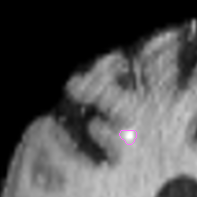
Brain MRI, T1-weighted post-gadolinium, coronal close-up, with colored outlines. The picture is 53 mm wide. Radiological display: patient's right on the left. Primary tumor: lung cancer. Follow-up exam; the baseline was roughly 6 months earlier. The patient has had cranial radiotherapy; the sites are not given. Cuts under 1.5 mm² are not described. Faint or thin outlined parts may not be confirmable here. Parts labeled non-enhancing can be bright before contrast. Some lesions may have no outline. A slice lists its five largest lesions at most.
Magenta: tumor.
Findings: There is a metastasis in the right parietal lobe, measuring 4 mm.